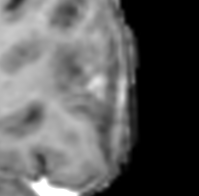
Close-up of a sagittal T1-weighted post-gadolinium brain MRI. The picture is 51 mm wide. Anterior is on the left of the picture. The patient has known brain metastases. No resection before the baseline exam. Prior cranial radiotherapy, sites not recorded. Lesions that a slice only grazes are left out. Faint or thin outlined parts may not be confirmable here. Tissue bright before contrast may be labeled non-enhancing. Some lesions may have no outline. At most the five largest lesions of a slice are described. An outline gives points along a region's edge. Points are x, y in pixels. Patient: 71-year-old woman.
Findings: A sheet-like enhancing lesion, 14 mm from end to end in two parts, lies over the left parieto-occipital region. Location in the picture: parts at outline 96,72 107,75 111,80 111,95 106,100 98,100 86,90 90,77 and outline 124,75 129,81 130,95 125,99 128,105 119,119 116,118 116,101 119,94 119,78.
Impression: Thin, surface-based enhancing metastasis over the left parieto-occipital region.